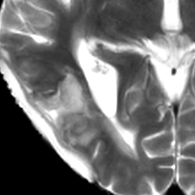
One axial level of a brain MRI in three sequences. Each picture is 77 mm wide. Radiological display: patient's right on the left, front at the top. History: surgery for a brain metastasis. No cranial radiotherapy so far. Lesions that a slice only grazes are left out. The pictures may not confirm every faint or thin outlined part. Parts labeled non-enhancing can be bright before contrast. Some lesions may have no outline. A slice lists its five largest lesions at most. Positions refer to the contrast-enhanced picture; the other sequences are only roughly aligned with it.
T2-weighted image.
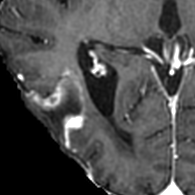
Contrast-enhanced T1-weighted image.
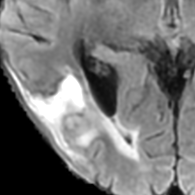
T2 FLAIR image.
Findings: There is a surgical cavity in the right cerebral hemisphere, 30 × 23 mm on this slice. T2/FLAIR-bright signal of 22 × 18 mm, edema or treatment change, borders it. Enhancement along the surgical cavity in the right cerebral hemisphere measures 28 × 18 mm in two parts. The same patch of bright signal touches it.
Impression: Enhancing tissue at the cavity margin in the right cerebral hemisphere.